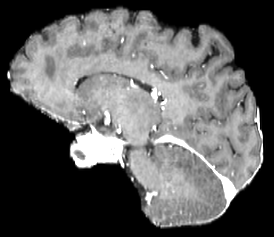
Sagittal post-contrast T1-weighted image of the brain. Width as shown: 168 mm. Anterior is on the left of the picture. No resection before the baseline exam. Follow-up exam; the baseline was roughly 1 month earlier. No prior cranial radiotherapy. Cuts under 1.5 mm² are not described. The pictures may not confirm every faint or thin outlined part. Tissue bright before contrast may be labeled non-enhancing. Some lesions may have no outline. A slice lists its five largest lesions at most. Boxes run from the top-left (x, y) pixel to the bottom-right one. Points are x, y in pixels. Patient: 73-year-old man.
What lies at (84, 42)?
An enhancing metastasis, 4 mm, lies in the right frontal lobe.
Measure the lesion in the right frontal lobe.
About 4 mm.